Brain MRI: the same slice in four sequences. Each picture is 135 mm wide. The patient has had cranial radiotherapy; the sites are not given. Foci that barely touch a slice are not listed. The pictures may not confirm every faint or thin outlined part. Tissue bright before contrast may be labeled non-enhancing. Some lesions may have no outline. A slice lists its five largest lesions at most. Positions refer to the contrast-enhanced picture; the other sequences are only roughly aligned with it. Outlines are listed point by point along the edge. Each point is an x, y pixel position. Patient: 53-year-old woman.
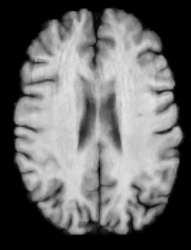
Pre-contrast T1-weighted image.
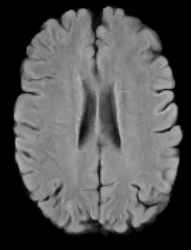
FLAIR image.
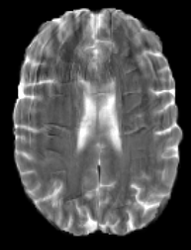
T2-weighted image.
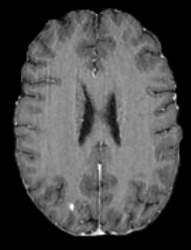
Contrast-enhanced T1-weighted image.
An enhancing metastasis, 8 × 6 mm, lies in the right parieto-occipital region. In the picture: outline 72,201 74,201 74,211 73,212 69,211 69,207 67,206 67,202.